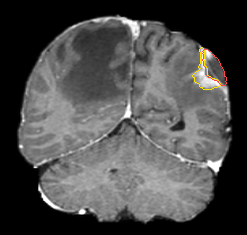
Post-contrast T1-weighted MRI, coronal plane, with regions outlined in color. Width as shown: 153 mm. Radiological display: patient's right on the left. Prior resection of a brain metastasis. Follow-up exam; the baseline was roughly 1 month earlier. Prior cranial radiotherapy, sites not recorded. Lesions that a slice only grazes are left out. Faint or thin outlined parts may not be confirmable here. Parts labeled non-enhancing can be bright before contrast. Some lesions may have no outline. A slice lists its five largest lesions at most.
Yellow: tumor; red: surgical cavity.
{"cavity": "in the left parietal lobe, 25 × 11 mm", "lesion 1": "enhancement along the surgical cavity over the left parietal region, 26 mm long and up to 8 mm thick"}